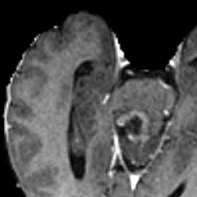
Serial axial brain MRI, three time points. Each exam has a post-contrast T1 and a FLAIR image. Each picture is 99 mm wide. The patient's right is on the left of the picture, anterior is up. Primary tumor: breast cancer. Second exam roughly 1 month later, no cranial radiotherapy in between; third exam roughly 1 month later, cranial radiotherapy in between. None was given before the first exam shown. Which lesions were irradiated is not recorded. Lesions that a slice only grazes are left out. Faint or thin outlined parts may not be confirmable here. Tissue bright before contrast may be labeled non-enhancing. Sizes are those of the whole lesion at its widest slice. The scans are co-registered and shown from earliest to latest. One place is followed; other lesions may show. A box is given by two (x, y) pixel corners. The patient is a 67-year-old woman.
First exam: 19 × 16 mm, 1.7 mL, box (115, 110)-(149, 142).
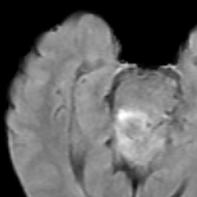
First exam, FLAIR: edema 27 × 17 mm at this level.
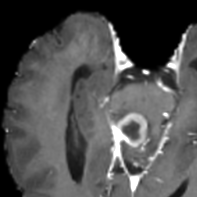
Second exam: 20 × 16 mm, 2.5 mL, box (115, 112)-(147, 149).
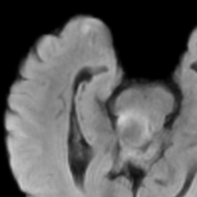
Second exam, FLAIR: edema 20 × 11 mm at this level, 1.2 mL in all.
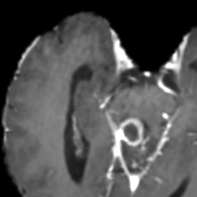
Third exam: 16 × 14 mm, 1.5 mL, box (117, 117)-(143, 146).
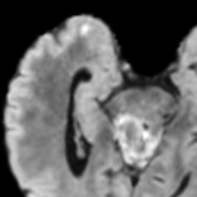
Third exam, FLAIR: edema 21 × 16 mm at this level, 2.7 mL in all.
{"lesion": "lesion in the posterior fossa, near the midline", "second exam": "measures 20 mm against 19 mm before (volume 1.7 to 2.5 mL)", "third exam": "measures 16 mm, previously 20 mm (volume 2.5 to 1.5 mL)"}